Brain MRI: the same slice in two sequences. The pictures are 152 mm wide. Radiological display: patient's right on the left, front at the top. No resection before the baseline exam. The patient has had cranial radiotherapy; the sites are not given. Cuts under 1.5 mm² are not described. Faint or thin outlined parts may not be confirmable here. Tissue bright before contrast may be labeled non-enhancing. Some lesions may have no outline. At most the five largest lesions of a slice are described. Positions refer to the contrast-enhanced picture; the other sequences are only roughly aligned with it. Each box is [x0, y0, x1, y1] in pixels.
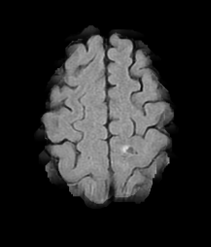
T2 FLAIR image.
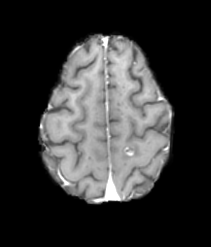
Contrast-enhanced T1-weighted image.
Findings: In the left frontoparietal region there is an enhancing nodule, 9 × 8 mm. It has a non-enhancing center. Edema of 7 × 4 mm is outlined next to it on this slice. Location in the picture: box [123, 147, 134, 156].
Impression: Metastasis in the left frontoparietal region.